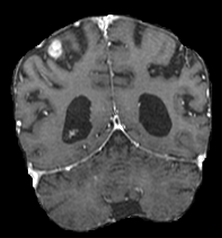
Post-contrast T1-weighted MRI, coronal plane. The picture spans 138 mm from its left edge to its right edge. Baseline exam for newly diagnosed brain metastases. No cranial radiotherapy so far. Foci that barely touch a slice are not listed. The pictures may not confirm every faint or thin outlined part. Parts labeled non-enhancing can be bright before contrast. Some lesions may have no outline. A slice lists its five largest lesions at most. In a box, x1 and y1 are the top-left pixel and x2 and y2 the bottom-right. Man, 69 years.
An enhancing lesion in the right parietal lobe measures 13 × 10 mm. Position: box x1=47 y1=38 x2=63 y2=58.